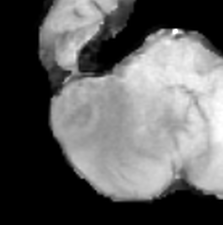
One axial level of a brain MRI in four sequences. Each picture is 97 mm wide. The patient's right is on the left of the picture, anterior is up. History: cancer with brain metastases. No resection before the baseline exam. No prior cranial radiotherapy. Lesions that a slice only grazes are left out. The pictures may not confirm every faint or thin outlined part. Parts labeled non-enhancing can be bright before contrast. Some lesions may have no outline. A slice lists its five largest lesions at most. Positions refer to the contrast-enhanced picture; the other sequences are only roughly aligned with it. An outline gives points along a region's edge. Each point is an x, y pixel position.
Pre-contrast T1-weighted image.
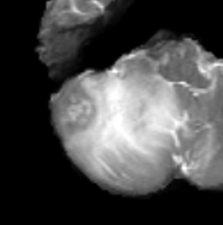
T2-weighted image.
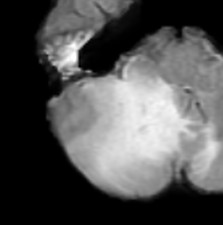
FLAIR image.
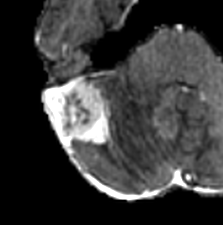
Contrast-enhanced T1-weighted image.
{"lesion 1": "metastasis near the tentorium on the right, 33 × 28 mm, non-enhancing center, edema 68 × 53 mm; outline (76, 76) (94, 82) (108, 100) (112, 139) (74, 142) (70, 151) (54, 127) (53, 103) (59, 89)"}